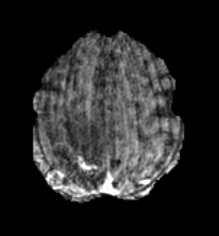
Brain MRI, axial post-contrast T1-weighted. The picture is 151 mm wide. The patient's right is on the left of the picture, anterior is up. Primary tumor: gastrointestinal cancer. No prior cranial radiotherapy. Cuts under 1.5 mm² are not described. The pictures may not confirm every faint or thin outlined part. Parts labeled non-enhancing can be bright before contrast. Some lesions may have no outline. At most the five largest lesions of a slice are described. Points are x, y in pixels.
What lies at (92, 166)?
In the right frontoparietal region there is enhancement along the surgical cavity, 16 × 6 mm in two parts.